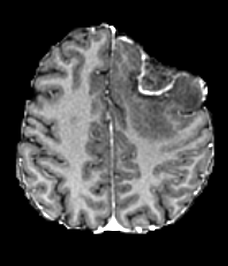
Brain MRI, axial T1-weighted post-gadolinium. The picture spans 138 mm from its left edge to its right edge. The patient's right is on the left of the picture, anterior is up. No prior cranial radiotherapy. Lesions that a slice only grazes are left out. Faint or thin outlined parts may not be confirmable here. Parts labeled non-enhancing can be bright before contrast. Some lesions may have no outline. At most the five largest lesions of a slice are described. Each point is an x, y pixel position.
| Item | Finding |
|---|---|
| Cavity | in the left frontal lobe, 30 × 30 mm; (154, 80) |